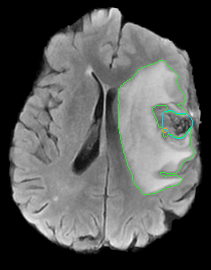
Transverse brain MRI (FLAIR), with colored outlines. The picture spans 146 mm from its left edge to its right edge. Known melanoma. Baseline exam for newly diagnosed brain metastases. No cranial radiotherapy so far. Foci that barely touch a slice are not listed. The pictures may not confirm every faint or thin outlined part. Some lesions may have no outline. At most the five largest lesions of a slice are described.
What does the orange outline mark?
Outlined tumor tissue in the left frontal lobe measures 3 mm.
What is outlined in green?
Edema, covering 30.3 cm² of this slice.
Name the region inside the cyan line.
There is a surgical cavity in the left frontal lobe, 22 × 19 mm on this slice.